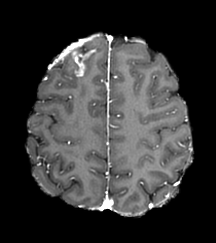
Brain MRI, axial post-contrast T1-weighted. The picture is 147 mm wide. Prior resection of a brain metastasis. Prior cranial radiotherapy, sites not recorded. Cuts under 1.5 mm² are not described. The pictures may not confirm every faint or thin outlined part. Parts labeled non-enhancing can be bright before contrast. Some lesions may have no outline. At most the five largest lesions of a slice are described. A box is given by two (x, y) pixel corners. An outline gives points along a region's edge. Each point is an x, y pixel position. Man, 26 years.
Findings: There is a surgical cavity in the right frontal lobe, 8 × 6 mm on this slice. Position: parts at box (73, 56)-(83, 67) and box (75, 69)-(82, 77) and outline (95, 48) (96, 51) (92, 53) (91, 55) (88, 55) (88, 53). In the right frontal lobe there is enhancement along the surgical cavity, 20 × 16 mm in two parts. Position: parts at outline (74, 50) (78, 50) (83, 55) (84, 55) (91, 50) (89, 54) (89, 57) (84, 61) (88, 70) (83, 76) (79, 73) (78, 67) (81, 65) (79, 61) (82, 62) (83, 61) (80, 58) (79, 60) (76, 61) (77, 64) (74, 63) (71, 57) (71, 52) and box (74, 70)-(77, 75).
Impression: Enhancement along the surgical cavity in the right frontal lobe.